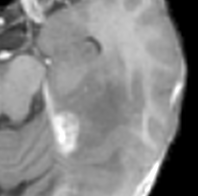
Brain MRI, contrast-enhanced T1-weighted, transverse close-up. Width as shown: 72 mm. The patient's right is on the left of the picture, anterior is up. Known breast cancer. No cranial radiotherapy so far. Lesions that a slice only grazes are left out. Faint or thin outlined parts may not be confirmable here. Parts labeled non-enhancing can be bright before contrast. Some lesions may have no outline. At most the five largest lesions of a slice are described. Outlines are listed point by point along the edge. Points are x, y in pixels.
- A metastasis, 15 × 12 mm, lies near the tentorium on the left. Position: outline (62, 112) (73, 112) (79, 116) (81, 122) (79, 134) (81, 146) (73, 153) (61, 153) (56, 150) (54, 120).